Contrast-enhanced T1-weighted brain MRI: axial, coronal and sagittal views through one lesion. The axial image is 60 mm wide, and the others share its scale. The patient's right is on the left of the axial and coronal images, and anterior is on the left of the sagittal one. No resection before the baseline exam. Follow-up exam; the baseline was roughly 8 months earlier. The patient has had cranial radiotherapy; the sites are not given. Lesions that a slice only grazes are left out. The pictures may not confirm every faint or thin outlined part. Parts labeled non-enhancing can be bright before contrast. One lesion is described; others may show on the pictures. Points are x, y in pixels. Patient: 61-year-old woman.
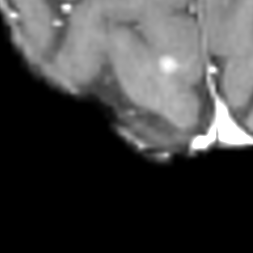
Axial: 5 × 5 mm, (167, 64).
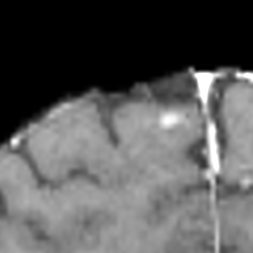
Coronal: 6 × 5 mm, (166, 119).
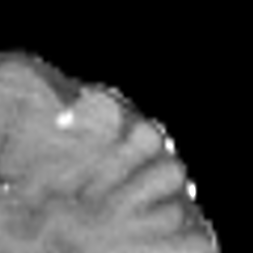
Sagittal: 6 × 5 mm, (64, 120).
{"lesion": "enhancing lesion in the right frontoparietal region", "size": "5 × 5 mm axial, 5 mm high, 0.05 mL", "part labeled non-enhancing": "29%"}